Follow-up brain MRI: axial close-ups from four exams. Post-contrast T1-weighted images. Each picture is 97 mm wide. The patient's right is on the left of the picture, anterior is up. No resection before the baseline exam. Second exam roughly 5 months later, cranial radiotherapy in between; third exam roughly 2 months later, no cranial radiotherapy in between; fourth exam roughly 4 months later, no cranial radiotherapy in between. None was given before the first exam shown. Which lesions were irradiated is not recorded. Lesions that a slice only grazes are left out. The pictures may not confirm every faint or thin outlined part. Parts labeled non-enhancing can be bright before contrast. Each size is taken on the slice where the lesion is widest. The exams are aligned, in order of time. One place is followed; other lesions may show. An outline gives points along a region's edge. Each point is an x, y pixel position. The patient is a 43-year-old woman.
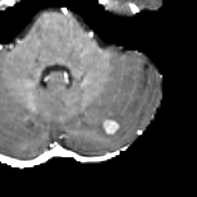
First exam: 10 × 8 mm, 0.22 mL, outline 104,119 114,119 120,125 115,134 106,134 102,129 102,120.
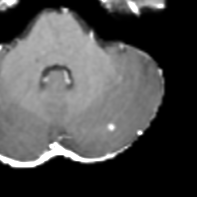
Second exam: 5 × 5 mm, 0.05 mL, outline 109,122 115,124 115,129 112,132 108,132 107,130 107,123.
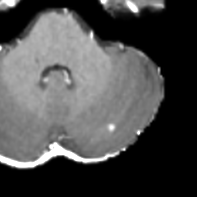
Third exam: 5 × 5 mm, 0.05 mL, outline 110,122 115,124 114,132 110,132 107,129 107,124.
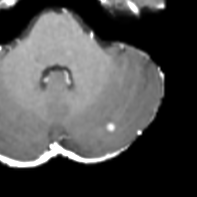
Fourth exam: 6 × 6 mm, 0.08 mL, outline 107,122 115,123 115,132 109,132 105,129.
Findings: A lesion in the left cerebellar hemisphere is followed. On the second exam, it is smaller: 5 mm, previously 10 mm (volume 0.22 to 0.05 mL). On the third exam, it shows no clear change in size (5 mm, previously 5 mm). On the fourth exam, it measures 6 mm, previously 5 mm (volume 0.05 to 0.08 mL).
Impression: Smaller lesion in the left cerebellar hemisphere.